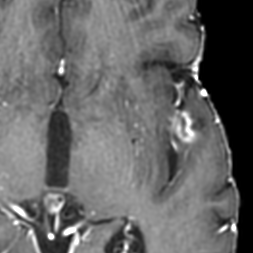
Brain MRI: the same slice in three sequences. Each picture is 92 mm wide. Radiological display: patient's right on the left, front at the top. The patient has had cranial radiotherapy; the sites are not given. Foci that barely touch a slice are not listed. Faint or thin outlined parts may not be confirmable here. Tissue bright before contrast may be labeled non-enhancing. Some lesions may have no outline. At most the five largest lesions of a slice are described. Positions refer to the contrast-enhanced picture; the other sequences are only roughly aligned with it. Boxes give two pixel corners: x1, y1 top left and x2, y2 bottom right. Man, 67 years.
Contrast-enhanced T1-weighted image.
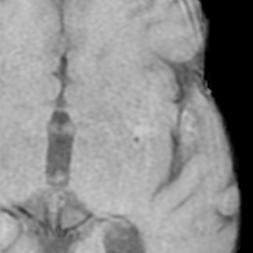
Unenhanced T1-weighted image.
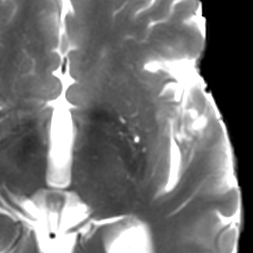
T2-weighted image.
- Postoperative cavity in the left frontotemporal region, 7 × 6 mm. T2/FLAIR-bright signal of 19 × 14 mm, edema or treatment change, borders it. Position: box x1=190 y1=111 x2=207 y2=131.
- Enhancing tissue at the cavity margin in the left temporo-insular region measures 13 × 9 mm. The bright signal around the cavity reaches it. In the picture: box x1=173 y1=111 x2=200 y2=142.